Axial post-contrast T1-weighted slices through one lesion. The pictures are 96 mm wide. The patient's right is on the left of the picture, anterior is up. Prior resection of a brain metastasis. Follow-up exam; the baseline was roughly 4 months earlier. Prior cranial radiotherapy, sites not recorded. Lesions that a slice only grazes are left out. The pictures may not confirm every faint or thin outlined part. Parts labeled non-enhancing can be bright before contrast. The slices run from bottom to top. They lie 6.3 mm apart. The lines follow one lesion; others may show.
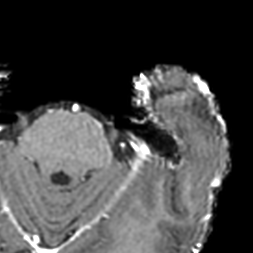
Slice 1: the lesion has no outline here.
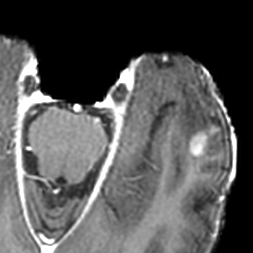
Slice 2: 14 × 8 mm.
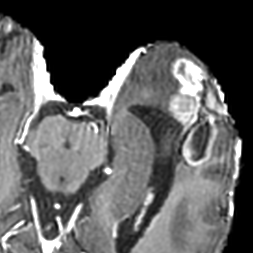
Slice 3: 42 mm long and up to 12 mm thick, with a non-enhancing core.
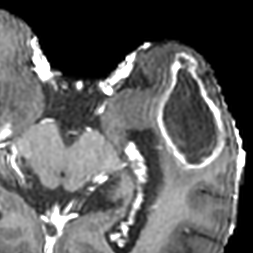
Slice 4: 46 × 25 mm, with a non-enhancing core.
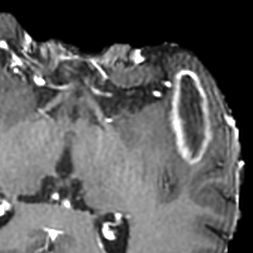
Slice 5: 37 × 17 mm, with a non-enhancing core.
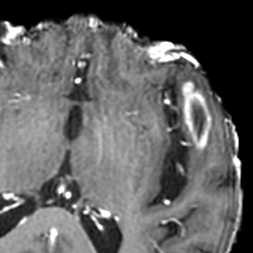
Slice 6: 27 mm long and up to 11 mm thick, with a non-enhancing core.
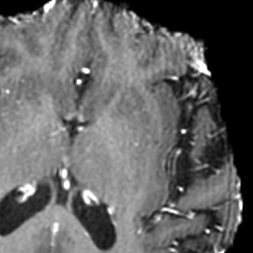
Slice 7: the lesion has no outline here.
- There is enhancing tissue at the cavity margin in the left temporal lobe.
- It extends over 46 mm in the axial plane and 32 mm in height; volume 12 mL.
- About 42% of the lesion does not enhance.